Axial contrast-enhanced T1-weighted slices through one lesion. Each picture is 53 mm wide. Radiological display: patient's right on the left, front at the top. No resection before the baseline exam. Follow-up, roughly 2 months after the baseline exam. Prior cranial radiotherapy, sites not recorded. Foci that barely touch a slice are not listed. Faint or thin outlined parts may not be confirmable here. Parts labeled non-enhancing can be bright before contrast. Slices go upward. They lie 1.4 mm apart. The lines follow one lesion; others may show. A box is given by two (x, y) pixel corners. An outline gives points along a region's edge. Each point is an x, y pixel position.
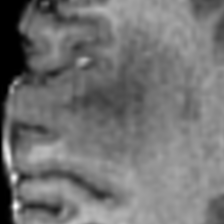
Slice 1: the lesion has no outline here.
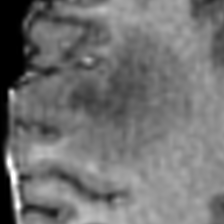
Slice 2: 4 mm, faint, box (99, 75)-(108, 90).
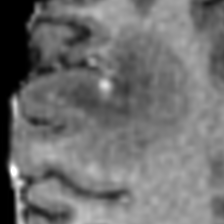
Slice 3: 7 × 4 mm, outline (106, 70) (113, 71) (110, 79) (114, 92) (107, 99) (100, 99) (99, 80).
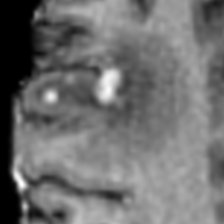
Slice 4: 11 × 9 mm, outline (106, 64) (116, 64) (123, 71) (120, 90) (127, 99) (121, 109) (93, 100) (93, 83).
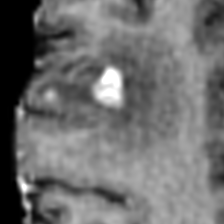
Slice 5: 11 × 10 mm, outline (106, 64) (119, 64) (123, 68) (124, 108) (100, 108) (90, 95) (93, 80).
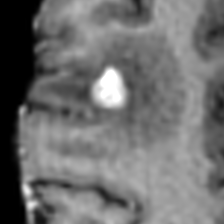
Slice 6: 11 × 10 mm, outline (109, 64) (123, 71) (123, 84) (129, 90) (127, 108) (97, 108) (90, 100) (93, 80).
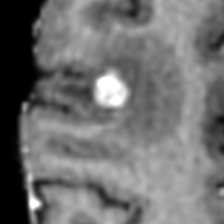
Slice 7: 10 × 10 mm, outline (109, 67) (123, 74) (132, 91) (122, 108) (100, 108) (93, 101) (93, 80).
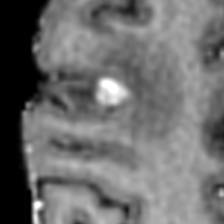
Slice 8: 9 × 8 mm, outline (102, 75) (122, 79) (132, 90) (131, 99) (113, 108) (100, 108) (93, 98) (93, 89) (97, 78).
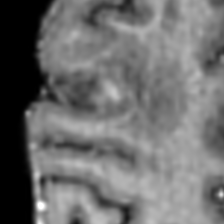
Slice 9: 5 mm, box (102, 87)-(120, 102).
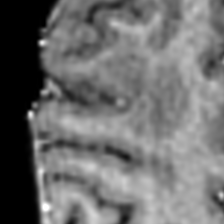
Slice 10: the lesion has no outline here.
The images show a metastasis in the right frontal lobe. It measures 11 × 10 mm in the axial plane and 11 mm in total height, with a volume of 0.53 mL.